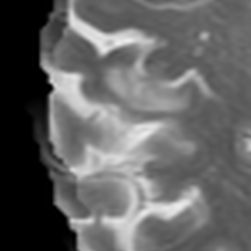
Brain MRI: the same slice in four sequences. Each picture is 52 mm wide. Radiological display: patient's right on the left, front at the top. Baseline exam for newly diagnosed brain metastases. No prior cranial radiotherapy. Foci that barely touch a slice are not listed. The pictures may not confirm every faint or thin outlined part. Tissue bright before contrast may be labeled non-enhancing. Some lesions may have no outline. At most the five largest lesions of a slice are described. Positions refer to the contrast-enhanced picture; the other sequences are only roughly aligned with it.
T2-weighted image.
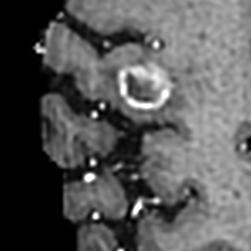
Contrast-enhanced T1-weighted image.
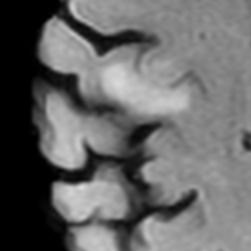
T2 FLAIR image.
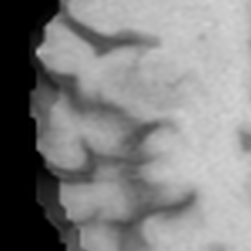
Unenhanced T1-weighted image.
There is a metastasis in the right frontoparietal region, measuring 12 × 10 mm. A non-enhancing core lies within it. T2/FLAIR-bright signal of 10 × 6 mm, in keeping with edema, is outlined beside it.